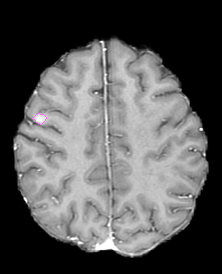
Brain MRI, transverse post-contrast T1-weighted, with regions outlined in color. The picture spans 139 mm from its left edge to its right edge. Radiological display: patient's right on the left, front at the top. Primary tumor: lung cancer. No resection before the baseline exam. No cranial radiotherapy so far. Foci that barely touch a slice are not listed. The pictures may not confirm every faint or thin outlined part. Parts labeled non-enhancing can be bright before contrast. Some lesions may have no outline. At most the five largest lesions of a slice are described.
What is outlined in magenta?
An enhancing lesion, 8 × 6 mm, lies in the right frontal lobe.